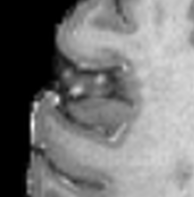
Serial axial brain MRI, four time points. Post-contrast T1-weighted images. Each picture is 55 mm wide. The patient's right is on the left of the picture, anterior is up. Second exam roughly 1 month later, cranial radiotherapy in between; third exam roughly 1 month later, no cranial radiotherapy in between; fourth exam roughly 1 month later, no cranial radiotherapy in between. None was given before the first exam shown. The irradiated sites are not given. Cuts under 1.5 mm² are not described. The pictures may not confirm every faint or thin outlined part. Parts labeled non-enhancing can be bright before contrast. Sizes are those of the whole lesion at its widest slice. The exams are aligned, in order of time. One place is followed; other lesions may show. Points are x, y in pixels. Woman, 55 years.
First exam: 4 mm, 0.01 mL, (98, 79).
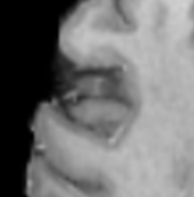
Second exam: no lesion outlined at this place.
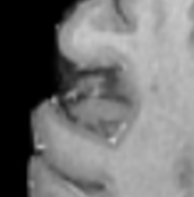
Third exam: no lesion outlined at this place.
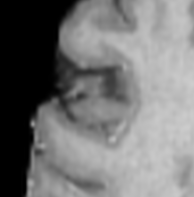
Fourth exam: no lesion outlined at this place.
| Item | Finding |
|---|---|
| Lesion | metastasis in the right frontal lobe |
| Second exam | is not outlined any more (4 mm before) |
| Third exam | still has no outline |
| Fourth exam | still has no outline |